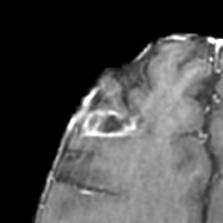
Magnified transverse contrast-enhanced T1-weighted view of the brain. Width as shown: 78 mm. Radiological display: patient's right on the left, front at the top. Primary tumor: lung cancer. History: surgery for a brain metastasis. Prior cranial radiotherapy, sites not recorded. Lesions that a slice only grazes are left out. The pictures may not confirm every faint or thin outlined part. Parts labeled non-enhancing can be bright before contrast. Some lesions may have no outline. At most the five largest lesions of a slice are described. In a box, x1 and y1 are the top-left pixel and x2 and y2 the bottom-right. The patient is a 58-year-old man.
{"cavity": "in the right frontal lobe, 14 × 6 mm; box x1=88 y1=116 x2=128 y2=132", "lesion 1": "enhancing tissue at the cavity margin in the right frontal lobe, 20 mm long and up to 3 mm thick; box x1=82 y1=108 x2=138 y2=138"}